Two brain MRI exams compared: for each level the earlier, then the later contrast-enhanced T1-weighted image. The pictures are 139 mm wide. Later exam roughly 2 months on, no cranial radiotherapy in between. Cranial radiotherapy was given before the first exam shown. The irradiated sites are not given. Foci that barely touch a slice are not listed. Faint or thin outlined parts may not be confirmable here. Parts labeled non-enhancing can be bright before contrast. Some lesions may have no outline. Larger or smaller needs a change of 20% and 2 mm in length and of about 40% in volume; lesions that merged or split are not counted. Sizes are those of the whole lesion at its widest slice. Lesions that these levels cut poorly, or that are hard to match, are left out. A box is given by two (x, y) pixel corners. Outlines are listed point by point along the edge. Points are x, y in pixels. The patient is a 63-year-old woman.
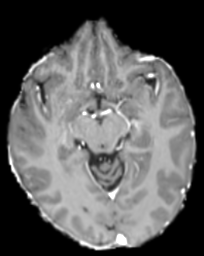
Level 1, earlier: lesion on the right, 94 mm, largest parts at outline (10, 147) (11, 155) (13, 157) (13, 160) (16, 166) (16, 169) (18, 171) (18, 174) (21, 178) (21, 182) (25, 187) (31, 192) (31, 194) (34, 196) (36, 204) (38, 206) (32, 205) (32, 201) (31, 199) (29, 198) (28, 194) (21, 188) (18, 183) (17, 178) (15, 177) (13, 174) (13, 172) (11, 171) (10, 162) (8, 160) (8, 148) and outline (41, 210) (50, 219) (54, 220) (55, 222) (58, 223) (60, 226) (63, 227) (67, 231) (69, 231) (73, 236) (79, 236) (82, 239) (89, 241) (92, 244) (100, 244) (100, 250) (90, 249) (87, 246) (82, 246) (78, 241) (73, 240) (68, 234) (62, 233) (61, 231) (57, 230) (51, 223) (42, 219) (41, 211) and outline (50, 53) (52, 53) (52, 55) (48, 58) (45, 62) (43, 62) (42, 64) (40, 64) (36, 67) (34, 70) (34, 72) (32, 73) (31, 76) (29, 77) (28, 81) (26, 84) (24, 84) (24, 78) (26, 74) (28, 73) (29, 69) (30, 69) (36, 62) (40, 61) (44, 56).
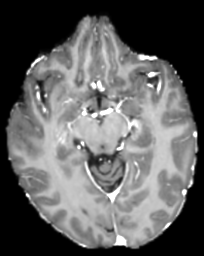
Level 1, later: the lesion on the right has a volume of 2.8 mL, previously 15 mL, parts at outline (30, 202) (33, 202) (34, 206) (35, 207) (39, 207) (40, 208) (40, 210) (41, 211) (43, 211) (43, 213) (45, 214) (45, 217) (49, 219) (49, 222) (48, 223) (42, 218) (40, 217) (39, 215) (39, 212) (37, 211) (37, 210) (35, 208) (34, 208) (33, 206) (31, 204) (30, 204) and (55, 227).
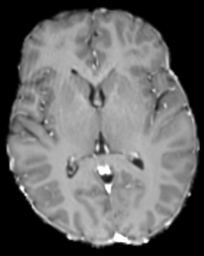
Level 2, earlier: lesion over the left cerebral hemisphere, 136 mm, faint, largest parts at outline (182, 203) (182, 210) (176, 219) (173, 221) (171, 226) (162, 230) (161, 233) (159, 233) (152, 237) (151, 235) (152, 231) (156, 230) (159, 227) (164, 225) (172, 217) (173, 213) (178, 209) (179, 205) and outline (166, 47) (169, 47) (169, 50) (171, 52) (171, 68) (173, 73) (178, 76) (179, 83) (181, 84) (183, 90) (186, 93) (187, 98) (189, 100) (191, 111) (196, 120) (195, 124) (190, 119) (188, 108) (183, 103) (181, 91) (173, 79) (171, 72) (168, 71) (167, 69) (163, 68) (163, 61) (165, 59) (166, 54) and box (183, 195)-(189, 202).
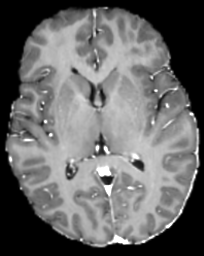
Level 2, later: the lesion over the left cerebral hemisphere has a volume of 4.9 mL, previously 12 mL, largest parts at outline (157, 231) (163, 231) (163, 233) (161, 233) (156, 237) (148, 240) (145, 243) (139, 243) (139, 241) (142, 241) (146, 239) (147, 237) (152, 236) (153, 234) and outline (187, 195) (189, 196) (187, 200) (187, 202) (184, 205) (183, 209) (181, 210) (181, 214) (179, 218) (173, 222) (173, 219) (176, 217) (177, 213) (179, 212) (179, 210) (181, 208) (181, 205) (183, 204) (184, 199) (186, 198) and outline (198, 128) (199, 136) (200, 138) (199, 139) (200, 140) (200, 143) (199, 144) (199, 154) (198, 155) (198, 160) (199, 161) (199, 167) (197, 168) (197, 158) (196, 157) (195, 157) (195, 155) (196, 154) (195, 154) (195, 151) (196, 150) (196, 148) (197, 148) (198, 147).
Lesions described: two.